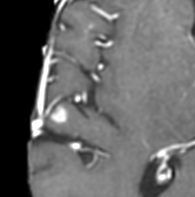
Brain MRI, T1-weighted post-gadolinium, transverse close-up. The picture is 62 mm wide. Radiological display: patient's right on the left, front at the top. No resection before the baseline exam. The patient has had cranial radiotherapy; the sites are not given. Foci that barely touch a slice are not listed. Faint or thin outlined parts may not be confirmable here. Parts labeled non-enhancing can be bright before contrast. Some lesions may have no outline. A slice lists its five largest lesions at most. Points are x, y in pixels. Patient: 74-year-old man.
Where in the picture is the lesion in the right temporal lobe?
(60, 115).
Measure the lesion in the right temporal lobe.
About 7 × 6 mm.
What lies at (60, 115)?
There is an enhancing metastasis in the right temporal lobe, measuring 7 × 6 mm.